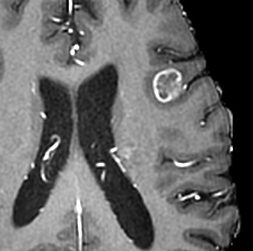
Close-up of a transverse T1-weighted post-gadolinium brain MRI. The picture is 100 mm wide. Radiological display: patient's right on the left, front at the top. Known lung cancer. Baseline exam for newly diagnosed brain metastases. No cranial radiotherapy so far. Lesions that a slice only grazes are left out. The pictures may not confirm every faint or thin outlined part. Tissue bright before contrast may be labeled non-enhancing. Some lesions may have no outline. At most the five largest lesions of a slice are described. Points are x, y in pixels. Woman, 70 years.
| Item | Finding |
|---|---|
| Lesion 1 | metastasis in the left deep gray matter, 4 mm; (126, 152) |
| Lesion 2 | metastasis in the left frontal lobe, 15 × 13 mm, non-enhancing center; (166, 84) |